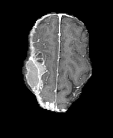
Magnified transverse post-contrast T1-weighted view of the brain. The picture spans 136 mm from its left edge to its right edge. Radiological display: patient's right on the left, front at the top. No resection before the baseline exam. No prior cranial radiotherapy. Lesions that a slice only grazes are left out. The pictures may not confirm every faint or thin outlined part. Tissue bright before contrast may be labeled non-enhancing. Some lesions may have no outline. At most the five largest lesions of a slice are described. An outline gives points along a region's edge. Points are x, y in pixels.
Findings: There is a plaque-like enhancing deposit over the right frontoparietal region, measuring 116 mm from end to end in two parts. It has a part labeled non-enhancing. Location in the picture: parts at outline (45, 15) (37, 25) (32, 41) (35, 51) (37, 54) (39, 51) (43, 52) (42, 57) (48, 71) (41, 77) (43, 88) (39, 94) (45, 104) (48, 105) (51, 102) (51, 110) (40, 106) (26, 79) (26, 62) (32, 52) (30, 49) (30, 32) (36, 21) and (49, 14).
Impression: Plaque-like enhancing deposit over the right frontoparietal region.